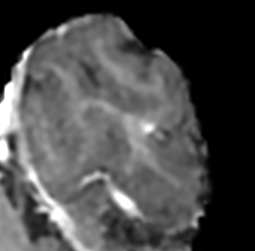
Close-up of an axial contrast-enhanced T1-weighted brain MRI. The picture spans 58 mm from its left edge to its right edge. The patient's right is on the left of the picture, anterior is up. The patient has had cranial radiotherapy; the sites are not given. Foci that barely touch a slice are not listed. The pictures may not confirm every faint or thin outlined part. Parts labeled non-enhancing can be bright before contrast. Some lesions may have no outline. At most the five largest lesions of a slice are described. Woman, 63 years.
In the left temporal lobe there is an enhancing nodule, 4 mm.